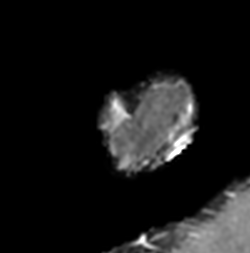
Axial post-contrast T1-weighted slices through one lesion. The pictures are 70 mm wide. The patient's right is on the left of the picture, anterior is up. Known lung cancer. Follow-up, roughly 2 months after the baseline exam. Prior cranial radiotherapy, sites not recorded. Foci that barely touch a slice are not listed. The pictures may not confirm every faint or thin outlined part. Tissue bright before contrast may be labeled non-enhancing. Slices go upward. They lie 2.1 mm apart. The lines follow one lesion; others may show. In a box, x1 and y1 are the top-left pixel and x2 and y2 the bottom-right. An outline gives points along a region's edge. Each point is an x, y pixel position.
Slice 1: the lesion has no outline here.
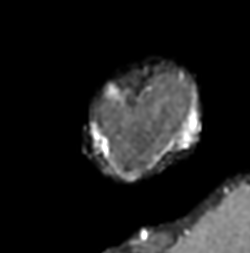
Slice 2: 11 × 6 mm, outline 94,119 109,140 109,153 106,156 95,154 91,149 89,123.
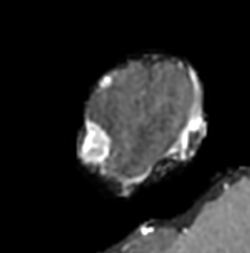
Slice 3: 13 × 10 mm, outline 87,120 101,124 113,141 106,164 85,164 78,158.
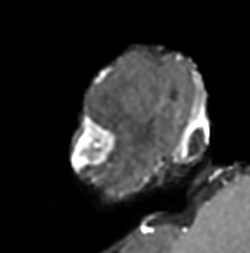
Slice 4: 16 × 13 mm, outline 85,114 106,127 117,138 117,145 105,163 74,171 71,166 71,140 84,121.
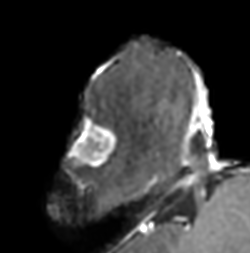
Slice 5: 15 × 14 mm, outline 85,119 105,125 117,136 116,149 106,164 98,169 90,169 86,164 75,164 68,157 72,142 76,140.
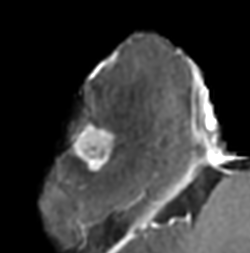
Slice 6: 16 × 15 mm, outline 80,119 101,124 117,136 112,155 100,172 89,171 82,162 67,153.
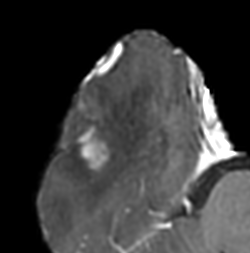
Slice 7: 14 × 9 mm, outline 90,123 109,145 109,161 97,173 79,158 79,138.
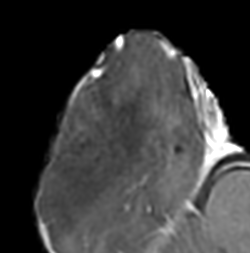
Slice 8: 2 mm, faint, box x1=96 y1=147 x2=102 y2=154.
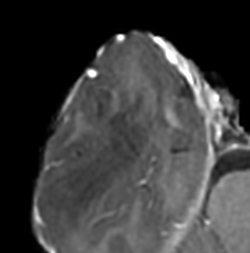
Slice 9: the lesion has no outline here.
The images show an enhancing lesion in the right temporal lobe. It measures 16 × 15 mm in the axial plane and 15 mm in total height, with a volume of 1.2 mL.